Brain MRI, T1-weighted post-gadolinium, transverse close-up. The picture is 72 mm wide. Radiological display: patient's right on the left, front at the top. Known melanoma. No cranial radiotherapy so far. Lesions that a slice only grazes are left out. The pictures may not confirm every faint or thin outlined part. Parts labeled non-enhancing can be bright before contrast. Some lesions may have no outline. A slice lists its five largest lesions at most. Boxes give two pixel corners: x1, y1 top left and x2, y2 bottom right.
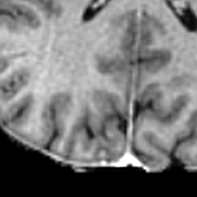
In the right parieto-occipital region there is a lesion, 3 mm. It barely stands out from the surrounding brain here. In the picture: box x1=99 y1=149 x2=106 y2=157.